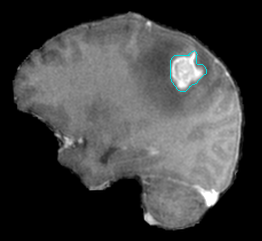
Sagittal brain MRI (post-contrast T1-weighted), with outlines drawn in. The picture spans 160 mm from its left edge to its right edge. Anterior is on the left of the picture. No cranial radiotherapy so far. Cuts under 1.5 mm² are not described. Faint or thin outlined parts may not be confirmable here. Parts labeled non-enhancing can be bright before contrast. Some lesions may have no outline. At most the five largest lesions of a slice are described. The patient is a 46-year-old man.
Cyan: tumor.
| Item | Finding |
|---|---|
| Lesion 1 | enhancing metastasis in the right frontoparietal region, 26 × 23 mm |